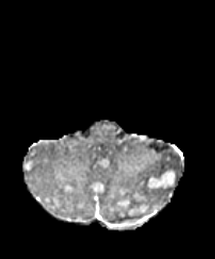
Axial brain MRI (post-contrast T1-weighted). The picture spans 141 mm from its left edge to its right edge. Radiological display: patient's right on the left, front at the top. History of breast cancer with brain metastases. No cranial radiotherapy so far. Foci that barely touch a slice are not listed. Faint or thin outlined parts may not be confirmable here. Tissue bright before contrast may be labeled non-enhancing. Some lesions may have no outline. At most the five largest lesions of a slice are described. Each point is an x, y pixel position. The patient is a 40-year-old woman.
- 11 metastases lie at this level.
- An enhancing lesion in the right cerebellar hemisphere measures 7 × 5 mm. In the picture: (28, 166).
- In the cerebellum near the midline there is an enhancing nodule, 10 × 8 mm. Location in the picture: (97, 187).
- An enhancing lesion in the cerebellum near the midline measures 9 × 6 mm. In the picture: (104, 163).
- In the left cerebellar hemisphere there is a metastasis, 23 × 18 mm in five parts. In the picture: largest parts at (125, 203) and (143, 207) and (137, 195).
- There is an enhancing metastasis in the left cerebellar hemisphere, measuring 25 × 12 mm in two parts. Position: parts at (141, 182) and (167, 180).